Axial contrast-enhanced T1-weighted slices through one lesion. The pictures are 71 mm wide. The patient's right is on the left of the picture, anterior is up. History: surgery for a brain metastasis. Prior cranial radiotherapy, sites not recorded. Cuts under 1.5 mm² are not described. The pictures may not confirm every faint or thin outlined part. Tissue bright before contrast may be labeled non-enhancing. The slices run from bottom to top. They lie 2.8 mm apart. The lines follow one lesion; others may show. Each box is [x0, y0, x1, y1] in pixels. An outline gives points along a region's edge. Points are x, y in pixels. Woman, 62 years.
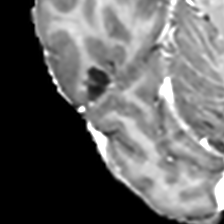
Slice 1: the lesion has no outline here.
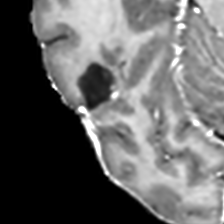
Slice 2: 6 × 2 mm, outline 86,111 90,113 90,116 93,121 92,129 88,127 86,123.
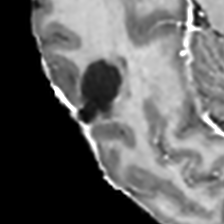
Slice 3: 3 mm, box [86, 123, 92, 130].
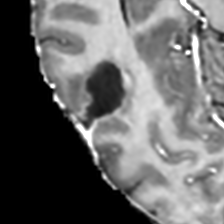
Slice 4: 6 × 2 mm, outline 94,120 97,121 97,127 87,137 86,131 90,128.
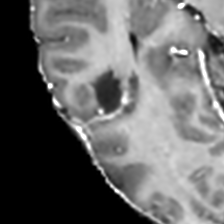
Slice 5: 16 mm long and up to 3 mm thick, outline 125,92 130,93 130,103 114,119 99,119 93,125 89,124 98,108 103,108 105,114 111,114 119,105 119,100.
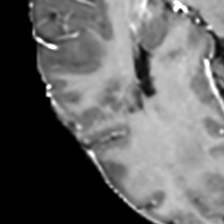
Slice 6: 8 × 4 mm in two parts, faint, parts at box [103, 104, 112, 113] and box [115, 92, 124, 103].
The images show enhancing tissue at the cavity margin in the right temporal lobe. It extends over 18 mm in the axial plane and 13 mm in height; volume 0.18 mL.